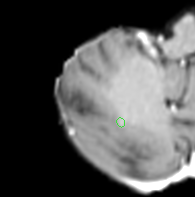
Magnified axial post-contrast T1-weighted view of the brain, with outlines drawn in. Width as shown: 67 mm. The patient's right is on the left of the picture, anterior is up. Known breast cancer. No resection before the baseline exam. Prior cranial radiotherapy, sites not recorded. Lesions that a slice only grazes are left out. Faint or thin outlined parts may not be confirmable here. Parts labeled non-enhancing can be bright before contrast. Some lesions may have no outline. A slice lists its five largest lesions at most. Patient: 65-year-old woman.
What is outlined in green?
A lesion, 3 mm, lies in the right cerebellar hemisphere. Its enhancement is faint at this level.